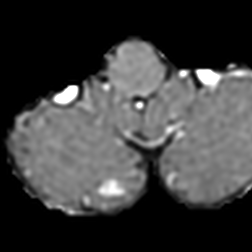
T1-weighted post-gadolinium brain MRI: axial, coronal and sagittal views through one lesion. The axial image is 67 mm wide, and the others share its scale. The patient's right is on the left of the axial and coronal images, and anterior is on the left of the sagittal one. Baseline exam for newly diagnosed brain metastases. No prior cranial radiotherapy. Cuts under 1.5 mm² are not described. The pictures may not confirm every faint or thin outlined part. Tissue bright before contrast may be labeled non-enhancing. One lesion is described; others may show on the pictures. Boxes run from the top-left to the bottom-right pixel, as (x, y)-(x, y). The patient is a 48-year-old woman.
Axial: 8 × 6 mm, box (96, 177)-(127, 198).
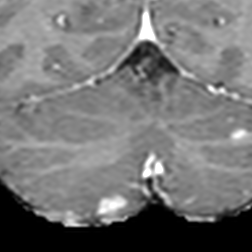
Coronal: 9 × 6 mm, box (96, 195)-(128, 217).
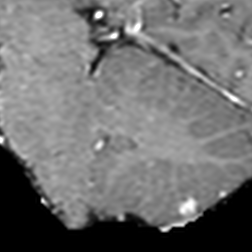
Sagittal: 6 × 5 mm, box (177, 195)-(198, 217).
Findings: There is an enhancing metastasis in the right cerebellar hemisphere. Overall size: 8 × 6 mm axially, 6 mm craniocaudally; volume 0.11 mL.